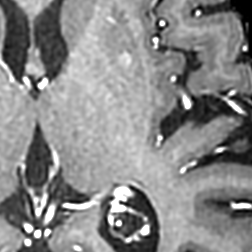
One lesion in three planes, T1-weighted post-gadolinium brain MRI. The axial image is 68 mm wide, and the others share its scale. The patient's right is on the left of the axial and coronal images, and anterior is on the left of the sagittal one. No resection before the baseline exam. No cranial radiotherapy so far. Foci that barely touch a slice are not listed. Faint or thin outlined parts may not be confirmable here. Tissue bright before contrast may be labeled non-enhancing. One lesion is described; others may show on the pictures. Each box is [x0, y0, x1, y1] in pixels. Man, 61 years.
Axial: 5 × 4 mm, box [118, 51, 132, 69].
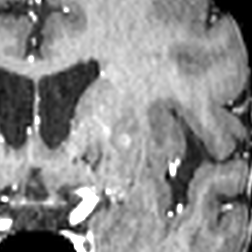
Coronal: 4 mm, box [118, 134, 132, 145].
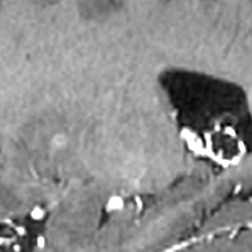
Sagittal: 5 mm, box [51, 134, 68, 145].
Findings: There is a metastasis in the left deep gray matter. It measures 5 × 4 mm in the axial plane and 3 mm in total height, with a volume of 0.03 mL.